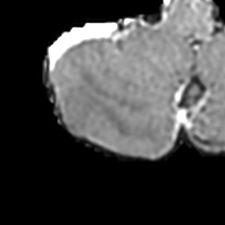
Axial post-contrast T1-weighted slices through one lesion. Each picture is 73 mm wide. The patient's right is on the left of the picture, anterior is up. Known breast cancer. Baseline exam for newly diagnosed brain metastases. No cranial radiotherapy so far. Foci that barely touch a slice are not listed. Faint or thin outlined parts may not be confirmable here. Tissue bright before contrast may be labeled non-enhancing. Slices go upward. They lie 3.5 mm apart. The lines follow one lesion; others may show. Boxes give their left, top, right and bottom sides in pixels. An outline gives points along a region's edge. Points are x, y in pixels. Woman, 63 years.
Slice 1: the lesion has no outline here.
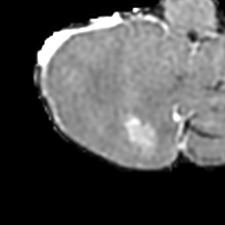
Slice 2: 22 × 11 mm, outline (125, 89) (139, 94) (141, 114) (158, 132) (158, 147) (149, 156) (123, 138) (119, 97).
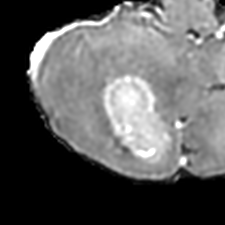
Slice 3: 32 × 19 mm, outline (125, 74) (150, 82) (158, 109) (171, 128) (171, 149) (157, 166) (131, 156) (113, 135) (100, 105) (104, 84).
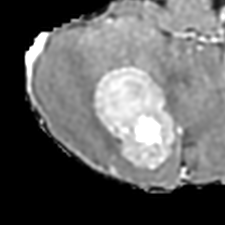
Slice 4: 36 × 23 mm, outline (125, 64) (143, 66) (155, 78) (180, 133) (170, 160) (154, 173) (122, 156) (96, 114) (101, 73).
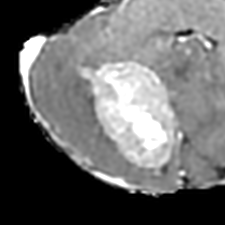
Slice 5: 42 × 26 mm, outline (108, 61) (145, 64) (166, 84) (181, 144) (160, 173) (125, 161) (96, 119) (80, 72).
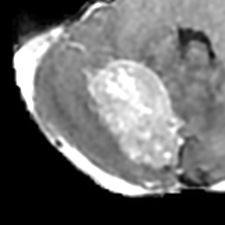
Slice 6: 41 × 26 mm, outline (124, 57) (161, 75) (185, 121) (178, 159) (160, 170) (124, 158) (85, 89) (86, 71).
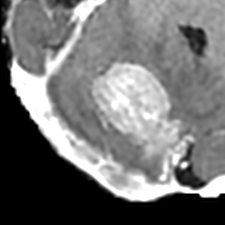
Slice 7: 36 × 26 mm, outline (114, 62) (143, 64) (170, 93) (172, 114) (186, 129) (169, 157) (142, 161) (101, 120) (90, 78).
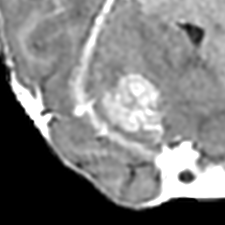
Slice 8: 26 × 20 mm, outline (131, 69) (144, 73) (163, 94) (166, 134) (160, 142) (125, 131) (105, 115) (101, 92).
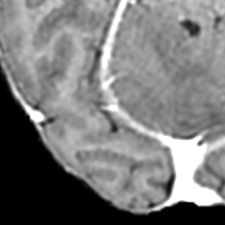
Slice 9: 2 mm, faint, box left=132, top=92, right=139, bottom=96.
- There is an enhancing metastasis in the right cerebellar hemisphere.
- Overall size: 42 × 26 mm axially, 27 mm craniocaudally; volume 13 mL.